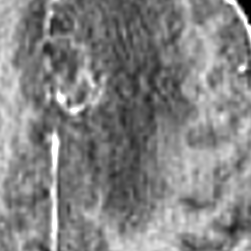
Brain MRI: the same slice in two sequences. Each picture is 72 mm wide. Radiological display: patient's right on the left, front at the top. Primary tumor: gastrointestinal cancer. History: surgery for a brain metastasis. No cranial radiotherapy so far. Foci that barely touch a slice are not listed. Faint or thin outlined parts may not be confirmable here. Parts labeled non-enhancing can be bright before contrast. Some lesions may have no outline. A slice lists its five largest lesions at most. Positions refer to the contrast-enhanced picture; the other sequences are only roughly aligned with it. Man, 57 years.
Post-contrast T1-weighted image.
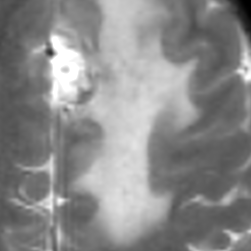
T2-weighted image.
Postoperative cavity in the left cerebral hemisphere, 25 × 13 mm. T2/FLAIR-bright signal of 73 × 48 mm, edema or treatment change, borders it. Enhancing tissue at the cavity margin, 24 × 17 mm in three parts, lies near the midline. It lies within the bright signal around the cavity.